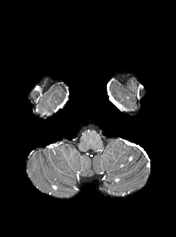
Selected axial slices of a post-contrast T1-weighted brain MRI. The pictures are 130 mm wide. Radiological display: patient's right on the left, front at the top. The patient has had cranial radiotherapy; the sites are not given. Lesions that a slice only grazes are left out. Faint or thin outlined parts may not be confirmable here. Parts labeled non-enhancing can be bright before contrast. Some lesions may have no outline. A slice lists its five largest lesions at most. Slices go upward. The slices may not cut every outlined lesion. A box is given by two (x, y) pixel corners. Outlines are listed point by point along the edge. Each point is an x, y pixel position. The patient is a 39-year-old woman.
Slice 1: Enhancing nodule in the right cerebellar hemisphere, 6 × 5 mm, outline (52, 184) (58, 186) (57, 191) (52, 189); enhancing metastasis in the left cerebellar hemisphere, 5 mm, box (114, 178)-(120, 182); enhancing metastasis in the left cerebellar hemisphere, 3 mm, box (120, 164)-(124, 167); enhancing lesion in the left cerebellar hemisphere, 4 mm, box (129, 156)-(133, 162); enhancing lesion at the surface of the left cerebellar hemisphere, 3 mm, box (146, 163)-(150, 167).
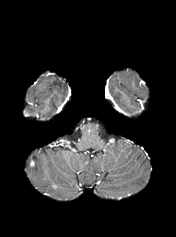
Slice 2: Enhancing nodule in the right cerebellar hemisphere, 5 × 5 mm, outline (30, 161) (35, 162) (34, 167) (30, 167); enhancing lesion in the right cerebellar hemisphere, 4 mm, box (52, 184)-(57, 189).
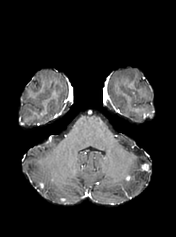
Slice 3: Enhancing metastasis in the right cerebellar hemisphere, 6 × 4 mm, outline (40, 182) (44, 184) (44, 189) (40, 188); enhancing metastasis in the right cerebellar hemisphere, 2 mm, box (52, 179)-(54, 181); enhancing nodule in the right cerebellar hemisphere, 4 mm, box (61, 198)-(66, 202); enhancing metastasis in the left cerebellar hemisphere, 4 mm, box (126, 176)-(130, 181); metastasis in the left cerebellar hemisphere, 6 × 6 mm, outline (144, 164) (148, 164) (148, 171) (142, 169).
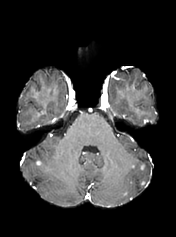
Slice 4: Metastasis in the right cerebellar hemisphere, 5 × 4 mm, outline (36, 161) (41, 161) (42, 162) (42, 165) (41, 166) (37, 166) (35, 163) (36, 162); enhancing lesion in the left cerebellar hemisphere, 4 mm, box (124, 192)-(128, 196); enhancing nodule in the left cerebellar hemisphere, 2 mm, box (132, 165)-(134, 167); enhancing nodule in the left cerebellar hemisphere, 4 mm, box (141, 181)-(146, 185); enhancing lesion in the left cerebellar hemisphere, 4 mm, box (141, 165)-(144, 170).
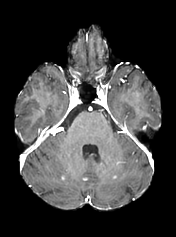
Slice 5: Enhancing metastasis in the right cerebellar hemisphere, 3 mm, box (61, 177)-(65, 180); enhancing metastasis in the cerebellum near the midline, 5 × 4 mm, outline (83, 177) (88, 177) (89, 180) (84, 182) (82, 180); metastasis in the left cerebellar hemisphere, 4 mm, box (113, 175)-(117, 180).
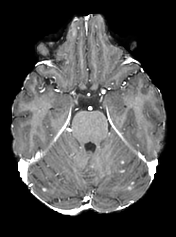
Slice 6: Enhancing metastasis in the right cerebellar hemisphere, 4 mm, box (42, 187)-(47, 192); poorly enhancing lesion in the cerebellum near the midline, 2 mm, box (91, 165)-(94, 167); enhancing lesion in the left cerebellar hemisphere, 4 mm, box (120, 161)-(125, 165); enhancing lesion in the left cerebellar hemisphere, 4 mm, box (120, 170)-(125, 172); enhancing metastasis in the left posterior fossa, 8 × 3 mm in two parts, parts at box (128, 186)-(132, 190) and box (131, 181)-(134, 185).
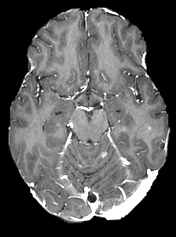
Slice 7: Enhancing lesion in the right medial cerebellum, 2 mm, box (79, 165)-(82, 167); enhancing nodule in the left cerebellar hemisphere, 6 × 5 mm, outline (103, 151) (107, 151) (108, 154) (105, 158) (101, 158) (101, 152); enhancing lesion in the left temporal lobe, 3 mm, box (148, 127)-(151, 130).
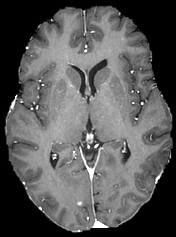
Slice 8: Enhancing metastasis in the right occipital lobe, 4 mm, box (77, 201)-(82, 206); poorly enhancing lesion in the left frontal lobe, 2 mm, box (122, 38)-(124, 40).
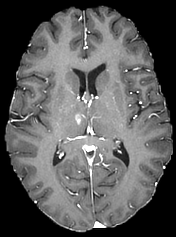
Slice 9: Enhancing nodule in the right deep gray matter, 9 × 5 mm, outline (77, 113) (80, 113) (82, 117) (82, 121) (80, 125) (77, 124) (75, 120) (75, 115).
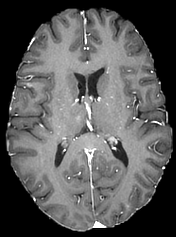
Slice 10: Enhancing lesion in the right frontal lobe, 5 × 4 mm, outline (28, 82) (30, 82) (33, 87) (27, 87) (27, 83); lesion in the right deep gray matter, 4 mm, box (76, 115)-(80, 120); enhancing nodule in the paramedian occipital region, 2 mm, box (96, 213)-(98, 215).
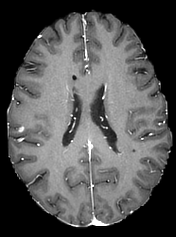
Slice 11: Metastasis in the right temporoparietal region, 6 × 5 mm, outline (21, 126) (25, 127) (24, 132) (18, 132).
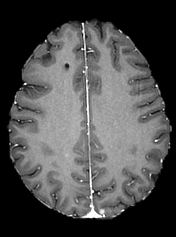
Slice 12: Poorly enhancing lesion in the right parietal lobe, 2 mm, box (66, 154)-(68, 157); metastasis in the left parieto-occipital region, 6 × 5 mm, outline (103, 208) (106, 211) (104, 215) (101, 215) (99, 213) (99, 209).
Outlined metastases on these slices: 34. The largest by volume lies in the right deep gray matter and measures 9 × 5 mm.